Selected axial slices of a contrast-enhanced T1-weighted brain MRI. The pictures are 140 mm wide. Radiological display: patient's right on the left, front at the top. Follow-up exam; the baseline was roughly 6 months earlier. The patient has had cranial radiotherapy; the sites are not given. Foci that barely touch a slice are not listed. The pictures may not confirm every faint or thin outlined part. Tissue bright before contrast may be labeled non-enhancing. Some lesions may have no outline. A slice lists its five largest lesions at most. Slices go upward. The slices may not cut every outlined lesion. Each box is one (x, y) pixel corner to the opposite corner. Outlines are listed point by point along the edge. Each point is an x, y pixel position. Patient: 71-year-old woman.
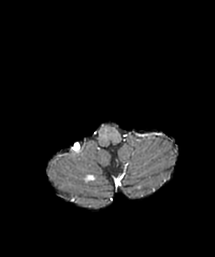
Slice 1: Metastasis in the right cerebellar hemisphere, 8 × 6 mm; enhancing lesion in the left cerebellar hemisphere, 2 mm.
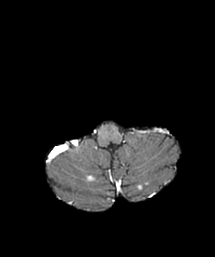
Slice 2: Enhancing nodule in the right cerebellar hemisphere, 7 × 6 mm; enhancing nodule in the left cerebellar hemisphere, 4 mm; enhancing metastasis in the left cerebellar hemisphere, 3 mm.
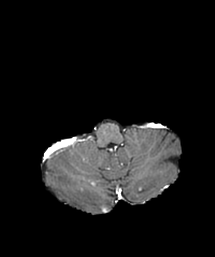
Slice 3: Faint lesion in the right cerebellar hemisphere, 2 mm, (81, 188); enhancing metastasis in the right cerebellar hemisphere, 6 × 3 mm; enhancing lesion in the right cerebellar hemisphere, 6 × 4 mm; enhancing lesion in the left cerebellar hemisphere, 2 mm.
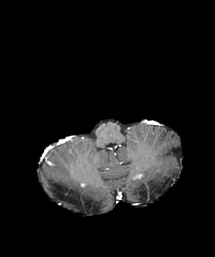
Slice 4: Metastasis in the right cerebellar hemisphere, 7 × 3 mm; enhancing metastasis in the right cerebellar hemisphere, 4 mm; faint lesion in the right cerebellar hemisphere, 2 mm, (97, 185); metastatic lesion in the left cerebellar hemisphere, 9 × 4 mm.
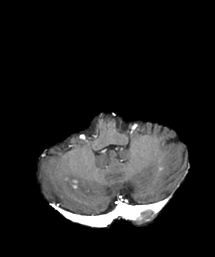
Slice 5: Faint lesion in the right cerebellar hemisphere, 2 mm, (61, 196); faint lesion in the right cerebellar hemisphere, 2 mm, (66, 178); enhancing nodule in the right cerebellar hemisphere, 7 × 5 mm in two parts; enhancing lesion in the left cerebellar hemisphere, 4 mm.
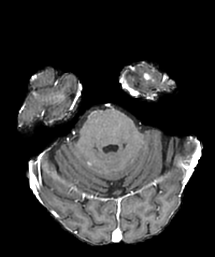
Slice 6: Enhancing metastasis in the right temporal lobe, 5 mm; enhancing lesion in the right cerebellar hemisphere, 4 mm; metastatic lesion in the left temporal lobe, 9 × 4 mm in two parts.
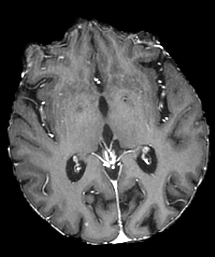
Slice 7: Enhancing metastasis in the right frontal lobe, 6 × 3 mm; enhancing nodule in the right parieto-occipital region, 4 mm.
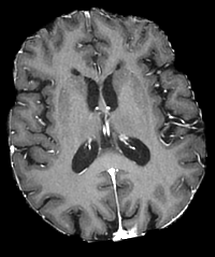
Slice 8: Enhancing lesion in the right parieto-occipital region, 3 mm; enhancing lesion in the paramedian parieto-occipital region, 9 × 6 mm.
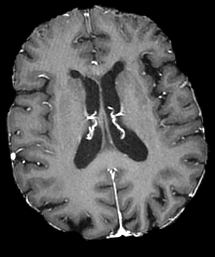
Slice 9: Faint lesion in the right frontal lobe, 8 × 6 mm in three parts, parts at (38, 34) and (43, 29) and (44, 34); poorly enhancing lesion in the right parietal lobe, 2 mm, (81, 190).
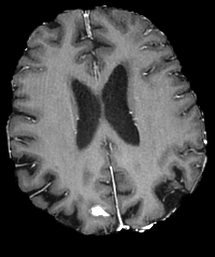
Slice 10: Metastatic lesion in the right parietal lobe, 15 × 9 mm.
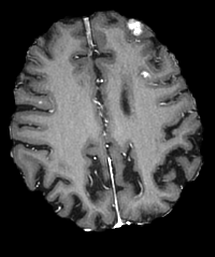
Slice 11: Enhancing nodule in the right frontal lobe, 3 mm; enhancing lesion in the left frontal lobe, 12 × 9 mm; enhancing lesion in the left frontal lobe, 7 × 4 mm.
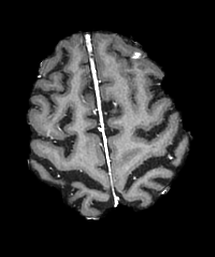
Slice 12: Enhancing metastasis in the right frontal lobe, 7 × 3 mm; metastasis in the left frontal lobe, 7 × 6 mm.
- Outlined metastases on these slices: 28.
- The largest by volume lies in the left frontal lobe and measures 12 × 9 mm.